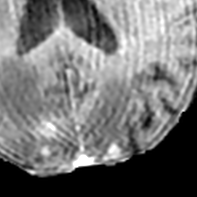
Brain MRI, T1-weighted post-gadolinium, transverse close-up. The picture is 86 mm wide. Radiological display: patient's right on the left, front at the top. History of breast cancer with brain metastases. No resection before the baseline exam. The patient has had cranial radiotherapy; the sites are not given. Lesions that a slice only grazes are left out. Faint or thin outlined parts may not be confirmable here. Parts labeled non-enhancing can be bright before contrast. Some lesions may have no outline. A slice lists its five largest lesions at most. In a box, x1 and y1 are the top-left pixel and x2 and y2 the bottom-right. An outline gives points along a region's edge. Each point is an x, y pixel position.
{"lesion 1": "metastasis in the right parietal lobe, 16 × 11 mm; outline 52,117 64,119 65,126 59,127 63,135 59,135 58,139 37,139 29,130 42,118 48,121", "lesion 2": "metastasis in the right parieto-occipital region, 5 mm; box x1=41 y1=146 x2=51 y2=156", "lesion 3": "enhancing lesion in the left parieto-occipital region, 9 × 6 mm; outline 112,143 121,149 121,156 104,160"}